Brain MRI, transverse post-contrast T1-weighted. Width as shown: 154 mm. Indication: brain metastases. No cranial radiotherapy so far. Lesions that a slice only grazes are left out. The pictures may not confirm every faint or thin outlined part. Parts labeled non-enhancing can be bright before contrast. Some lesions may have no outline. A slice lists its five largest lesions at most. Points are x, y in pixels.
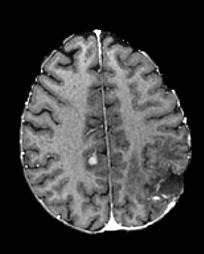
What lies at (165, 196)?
In the left parieto-occipital region there is enhancement along the surgical cavity, 5 × 3 mm.